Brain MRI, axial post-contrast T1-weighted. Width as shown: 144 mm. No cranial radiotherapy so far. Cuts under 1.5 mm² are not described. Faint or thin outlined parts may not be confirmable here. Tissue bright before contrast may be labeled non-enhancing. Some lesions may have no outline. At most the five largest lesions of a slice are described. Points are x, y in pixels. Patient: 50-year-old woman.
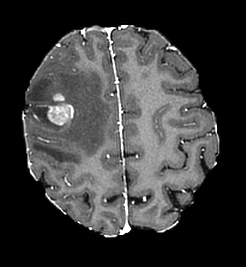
- An enhancing mass in the right frontal lobe measures 20 × 17 mm. In the picture: (62, 113).